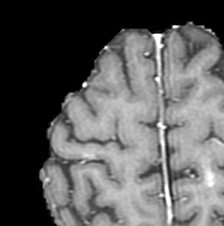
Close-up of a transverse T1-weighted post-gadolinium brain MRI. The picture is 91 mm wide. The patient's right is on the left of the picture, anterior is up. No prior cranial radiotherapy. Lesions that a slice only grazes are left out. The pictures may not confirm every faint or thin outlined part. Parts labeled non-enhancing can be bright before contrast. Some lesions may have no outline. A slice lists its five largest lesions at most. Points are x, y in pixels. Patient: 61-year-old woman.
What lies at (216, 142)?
In the left frontoparietal region there is a lesion, 7 × 3 mm in the part shown. It has a part labeled non-enhancing.